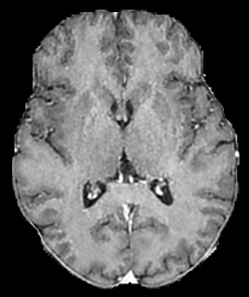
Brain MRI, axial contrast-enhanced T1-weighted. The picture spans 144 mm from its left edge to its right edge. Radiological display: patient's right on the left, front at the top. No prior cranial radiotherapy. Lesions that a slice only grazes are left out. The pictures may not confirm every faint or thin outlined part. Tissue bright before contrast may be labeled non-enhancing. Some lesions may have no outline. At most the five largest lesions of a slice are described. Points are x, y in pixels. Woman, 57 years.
{"outlined lesions": 2, "lesion 1": "sheet-like enhancing lesion over the right cerebral hemisphere, 95 mm from end to end in five parts, faint; largest parts at (14, 173) and (24, 214) and (43, 241)", "lesion 2": "sheet-like enhancing lesion over the left cerebral hemisphere, 43 mm long and up to 4 mm thick; (212, 248)"}